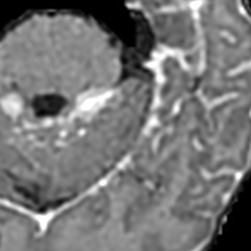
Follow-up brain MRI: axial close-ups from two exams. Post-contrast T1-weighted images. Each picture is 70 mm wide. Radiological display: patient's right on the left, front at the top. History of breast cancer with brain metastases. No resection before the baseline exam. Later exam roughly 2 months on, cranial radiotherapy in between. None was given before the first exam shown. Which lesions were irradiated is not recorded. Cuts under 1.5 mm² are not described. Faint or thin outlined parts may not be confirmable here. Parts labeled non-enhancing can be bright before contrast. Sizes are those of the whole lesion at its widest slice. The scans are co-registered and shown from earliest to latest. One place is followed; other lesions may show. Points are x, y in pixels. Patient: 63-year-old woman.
First exam: 3 mm, 0.01 mL, (195, 144).
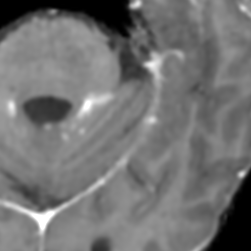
Second exam: no lesion outlined at this place.
A lesion in the left temporal lobe is followed. On the second exam, it is no longer outlined (previously 3 mm).